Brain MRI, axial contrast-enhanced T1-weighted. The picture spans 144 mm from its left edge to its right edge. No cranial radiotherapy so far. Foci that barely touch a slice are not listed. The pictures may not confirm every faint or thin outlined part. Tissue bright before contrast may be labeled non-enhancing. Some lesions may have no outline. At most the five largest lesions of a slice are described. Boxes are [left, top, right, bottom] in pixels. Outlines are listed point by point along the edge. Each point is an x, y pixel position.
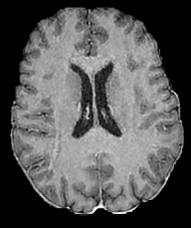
Four lesions are outlined on this slice. There is a sheet-like enhancing lesion over the right cerebral hemisphere, measuring 95 mm from end to end in five parts. Position: largest parts at box [10, 132, 14, 147] and box [11, 117, 13, 125] and (46, 200). A thin, surface-based enhancing metastasis, 71 mm from end to end in three parts, lies over the left cerebral hemisphere. In the picture: parts at outline 134,207 137,207 132,212 128,212 126,214 121,214 120,212 122,212 126,209 131,209 and (172, 167) and outline 181,146 183,146 182,149 182,153 180,156 180,158 177,160 181,149. There is a sheet-like enhancing lesion over the left frontoparietal region, measuring 20 mm from end to end in two parts. Position: parts at (177, 96) and box [178, 104, 180, 115]. A metastasis at the surface of the left temporoparietal region measures 3 mm. In the picture: outline 179,120 181,120 181,121 182,123.